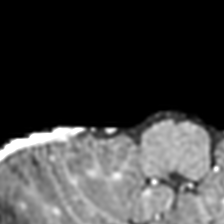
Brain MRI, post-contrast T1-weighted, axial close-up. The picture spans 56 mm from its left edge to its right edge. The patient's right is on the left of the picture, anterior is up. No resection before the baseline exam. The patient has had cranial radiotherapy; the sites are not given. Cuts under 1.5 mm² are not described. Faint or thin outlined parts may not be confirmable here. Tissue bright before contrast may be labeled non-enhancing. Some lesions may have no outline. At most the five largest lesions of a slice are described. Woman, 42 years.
Findings: An enhancing lesion in the right cerebellar hemisphere measures 2 mm. An enhancing metastasis, 2 mm, lies in the right cerebellar hemisphere. An enhancing lesion in the right cerebellar hemisphere measures 2 mm. An enhancing nodule, 2 mm, lies in the cerebellum near the midline.
Impression: Multiple brain metastases.